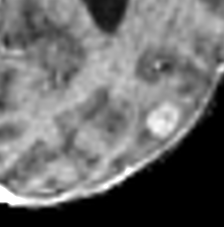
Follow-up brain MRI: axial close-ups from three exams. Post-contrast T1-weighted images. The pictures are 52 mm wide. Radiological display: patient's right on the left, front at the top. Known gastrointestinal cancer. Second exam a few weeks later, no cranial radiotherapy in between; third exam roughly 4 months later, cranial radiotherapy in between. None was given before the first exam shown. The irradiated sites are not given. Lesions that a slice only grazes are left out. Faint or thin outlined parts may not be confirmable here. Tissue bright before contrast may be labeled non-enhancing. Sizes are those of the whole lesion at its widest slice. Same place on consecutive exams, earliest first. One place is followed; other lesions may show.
First exam: 10 × 8 mm, 0.26 mL.
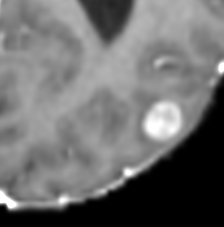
Second exam: 12 × 10 mm, 0.46 mL.
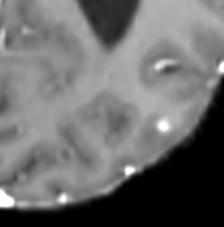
Third exam: 5 × 5 mm, 0.04 mL.
A metastasis in the left parieto-occipital region is followed. On the second exam, it measures 12 mm against 10 mm before (volume 0.26 to 0.46 mL). On the third exam, it has shrunk from 12 to 5 mm (volume 0.46 to 0.04 mL).